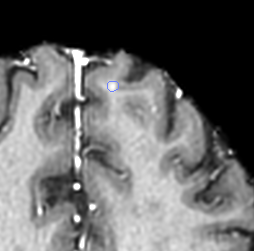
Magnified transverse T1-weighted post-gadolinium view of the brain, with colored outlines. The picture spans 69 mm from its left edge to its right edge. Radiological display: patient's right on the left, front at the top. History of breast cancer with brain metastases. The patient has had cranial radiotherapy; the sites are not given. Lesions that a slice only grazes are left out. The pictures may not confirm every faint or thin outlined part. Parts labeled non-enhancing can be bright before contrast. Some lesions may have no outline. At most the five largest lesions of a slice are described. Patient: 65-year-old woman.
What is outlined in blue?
An enhancing metastasis in the left frontal lobe measures 3 mm.